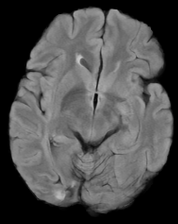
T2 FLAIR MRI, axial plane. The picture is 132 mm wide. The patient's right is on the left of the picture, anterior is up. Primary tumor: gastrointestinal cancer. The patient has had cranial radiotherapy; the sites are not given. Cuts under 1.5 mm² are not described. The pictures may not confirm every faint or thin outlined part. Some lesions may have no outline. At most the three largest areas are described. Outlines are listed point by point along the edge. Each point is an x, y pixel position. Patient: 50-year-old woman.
- The surgical cavity near the tentorium on the right is bordered by 10 × 9 mm of bright signal, edema or treatment change. Extent of the bright signal: outline 55,190 64,191 65,192 65,199 64,200 56,200 56,198 54,196.